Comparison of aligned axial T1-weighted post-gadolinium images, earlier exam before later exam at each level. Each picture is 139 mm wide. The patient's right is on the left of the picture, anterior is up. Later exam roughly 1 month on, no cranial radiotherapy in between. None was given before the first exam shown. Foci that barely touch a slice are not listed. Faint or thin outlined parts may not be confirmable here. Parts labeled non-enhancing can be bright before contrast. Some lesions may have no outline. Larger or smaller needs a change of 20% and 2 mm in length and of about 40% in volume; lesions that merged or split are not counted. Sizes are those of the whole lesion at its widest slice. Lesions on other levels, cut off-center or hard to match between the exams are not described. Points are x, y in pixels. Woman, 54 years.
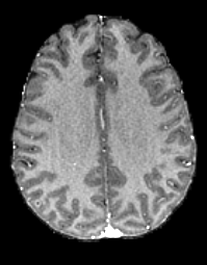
Level 1, earlier: lesion in the right parietal lobe, 7 mm, (37, 203).
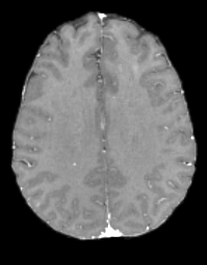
Level 1, later: the lesion in the right parietal lobe is smaller: 4 mm, previously 7 mm (volume 0.09 to 0.02 mL), (36, 205).
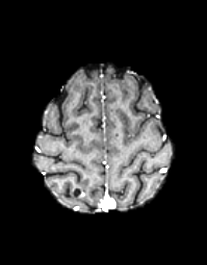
Level 2, earlier: lesion in the right parietal lobe, 11 mm.
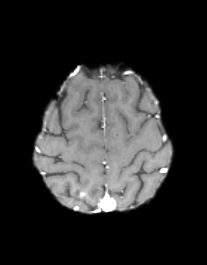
Level 2, later: the lesion in the right parietal lobe measures 10 mm against 11 mm before (volume 0.33 to 0.14 mL).
- Among the lesions described: one smaller.